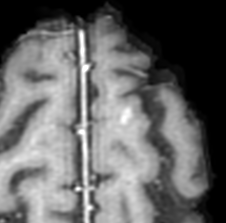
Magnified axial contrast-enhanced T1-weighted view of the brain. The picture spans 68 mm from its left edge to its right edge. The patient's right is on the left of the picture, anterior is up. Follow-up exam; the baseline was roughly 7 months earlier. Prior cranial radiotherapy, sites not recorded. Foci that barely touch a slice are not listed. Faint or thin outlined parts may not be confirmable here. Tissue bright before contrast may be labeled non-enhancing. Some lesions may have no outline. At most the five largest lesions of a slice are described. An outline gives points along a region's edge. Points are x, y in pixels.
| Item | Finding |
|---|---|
| Lesion 1 | metastasis in the left frontal lobe, 6 × 4 mm; outline 128,105 133,108 133,119 121,126 119,114 |